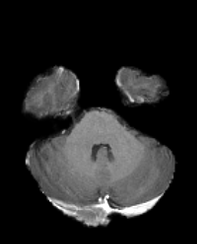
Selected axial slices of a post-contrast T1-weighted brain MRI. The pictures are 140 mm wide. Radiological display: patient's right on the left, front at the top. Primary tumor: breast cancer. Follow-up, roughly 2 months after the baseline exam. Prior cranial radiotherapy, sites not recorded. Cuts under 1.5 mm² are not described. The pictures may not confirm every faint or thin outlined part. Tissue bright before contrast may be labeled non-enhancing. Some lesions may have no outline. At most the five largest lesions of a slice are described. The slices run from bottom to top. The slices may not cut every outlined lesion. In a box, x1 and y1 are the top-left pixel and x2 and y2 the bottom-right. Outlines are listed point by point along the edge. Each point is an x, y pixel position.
Slice 1: Sheet-like enhancing lesion on the right, 40 mm from end to end in two parts, parts at outline 53,203 56,203 56,207 53,206 and outline 68,214 73,214 74,216 79,216 80,217 82,217 83,219 90,219 88,220 87,220 88,221 92,221 93,223 97,223 99,221 104,221 105,222 105,225 102,226 100,224 98,226 86,226 86,225 84,224 84,222 83,221 75,220 75,218 74,217 68,216; metastatic lesion near the midline, 4 mm, box x1=98 y1=219 x2=104 y2=220.
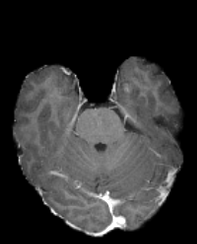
Slice 2: Sheet-like enhancing lesion on the right, 51 mm long and up to 3 mm thick, (73, 226).
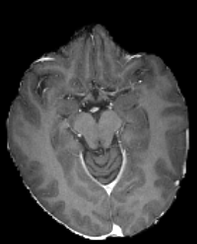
Slice 3: Thin, surface-based enhancing metastasis on the right, 61 mm from end to end in two parts, parts at outline 32,194 36,197 36,199 34,199 32,197 and outline 36,200 48,209 57,219 63,221 67,226 72,227 74,230 79,231 81,233 84,233 88,236 97,236 98,237 104,236 105,239 102,240 85,239 83,236 79,236 78,234 72,233 70,230 66,229 61,223 58,223 57,221 53,220 45,211 42,210 42,208 39,206.
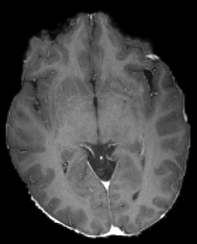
Slice 4: Plaque-like enhancing deposit on the right, 56 mm long and up to 3 mm thick, (33, 198); thin, surface-based enhancing metastasis over the left parieto-occipital region, 42 mm from end to end in four parts, largest parts at outline 169,209 166,217 164,217 163,219 160,221 158,221 157,223 153,224 152,226 149,227 148,229 143,230 141,232 141,234 138,234 138,230 142,227 144,227 148,224 152,223 and outline 175,196 178,199 174,200 and outline 179,191 179,194 177,194 177,192.
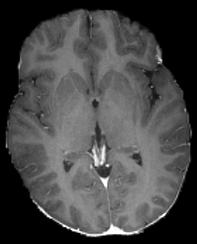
Slice 5: Thin, surface-based enhancing metastasis on the right, 53 mm from end to end in two parts, parts at outline 33,201 36,201 46,213 49,214 52,219 49,219 48,217 46,217 45,215 38,209 36,205 and outline 53,219 61,221 61,222 63,224 66,224 67,226 71,227 71,228 74,230 77,230 79,229 81,231 84,231 85,233 90,233 91,234 99,234 99,236 98,237 89,237 88,236 86,236 85,234 78,233 77,231 72,231 70,229 66,229 65,227 62,227 60,224 56,223 56,222 55,221 53,221; plaque-like enhancing deposit over the left parieto-occipital region, 47 mm from end to end in five parts, largest parts at outline 168,209 170,209 170,211 169,211 168,213 165,215 163,219 159,220 157,222 157,223 152,224 151,226 146,227 144,230 144,233 138,233 137,234 134,233 134,231 136,231 141,227 144,227 146,226 147,224 149,224 151,222 151,221 154,221 156,220 158,217 161,216 164,213 164,212 and outline 171,203 174,204 170,208 and outline 175,197 177,197 177,200 174,202; faint lesion in the left temporoparietal region, 2 mm, box x1=183 y1=177 x2=185 y2=179.
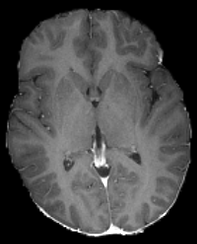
Slice 6: Thin, surface-based enhancing metastasis on the right, 50 mm long and up to 3 mm thick, (40, 208); sheet-like enhancing lesion over the left parieto-occipital region, 50 mm long and up to 3 mm thick, (141, 229); enhancing metastasis in the left temporoparietal region, 2 mm, box x1=183 y1=176 x2=185 y2=178.
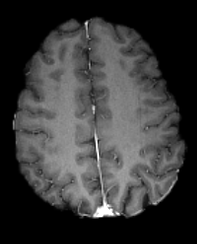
Slice 7: Plaque-like enhancing deposit over the left parieto-occipital region, 40 mm from end to end in two parts, parts at outline 138,209 142,209 140,212 140,213 135,214 134,216 131,216 131,213 133,213 135,210 137,210 and outline 174,180 175,183 174,184 173,189 172,189 170,191 170,193 169,193 167,195 167,196 166,196 164,198 163,200 159,201 157,204 152,204 152,201 154,201 156,200 158,198 158,197 160,197 163,194 164,191 165,190 167,190 169,188 168,186 170,184 171,181.
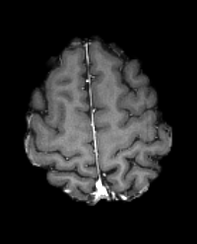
Slice 8: No metastasis recorded here.
- Outlined metastases on these slices: four.
- The largest by volume, 61 × 10 mm, is on the right.